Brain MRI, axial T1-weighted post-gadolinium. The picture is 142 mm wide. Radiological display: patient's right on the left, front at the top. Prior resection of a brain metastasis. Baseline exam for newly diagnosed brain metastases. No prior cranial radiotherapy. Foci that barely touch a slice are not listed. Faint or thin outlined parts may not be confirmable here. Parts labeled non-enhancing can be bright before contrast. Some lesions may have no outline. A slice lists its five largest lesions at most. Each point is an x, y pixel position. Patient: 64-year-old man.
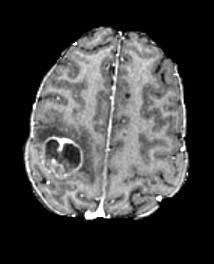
- A ring-enhancing lesion in the right frontoparietal region measures 31 × 30 mm. It enhances as a rim around a non-enhancing center. Position: (61, 157).
- A metastatic lesion, 7 × 5 mm, lies in the left frontoparietal region. Location in the picture: (151, 182).